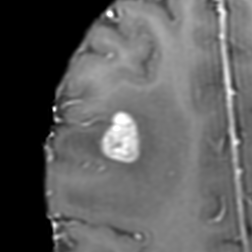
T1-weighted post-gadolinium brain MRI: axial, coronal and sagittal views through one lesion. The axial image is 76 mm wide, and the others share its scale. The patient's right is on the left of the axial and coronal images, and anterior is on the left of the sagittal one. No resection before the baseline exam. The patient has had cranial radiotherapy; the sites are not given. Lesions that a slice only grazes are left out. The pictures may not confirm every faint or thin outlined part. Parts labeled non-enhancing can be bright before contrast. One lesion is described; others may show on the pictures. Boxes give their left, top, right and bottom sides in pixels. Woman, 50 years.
Axial: 17 × 14 mm, box left=99, top=110, right=142, bottom=165.
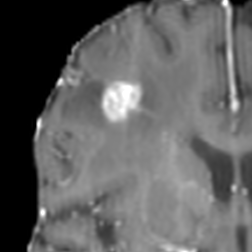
Coronal: 18 × 15 mm, box left=99, top=78, right=144, bottom=128.
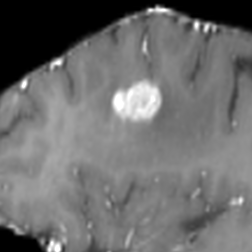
Sagittal: 21 × 16 mm, box left=109, top=78, right=163, bottom=128.
{"lesion": "metastasis in the right frontal lobe", "size": "17 × 14 mm axial, 15 mm high, 1.8 mL"}